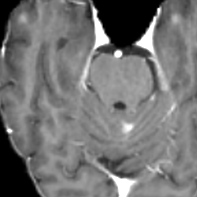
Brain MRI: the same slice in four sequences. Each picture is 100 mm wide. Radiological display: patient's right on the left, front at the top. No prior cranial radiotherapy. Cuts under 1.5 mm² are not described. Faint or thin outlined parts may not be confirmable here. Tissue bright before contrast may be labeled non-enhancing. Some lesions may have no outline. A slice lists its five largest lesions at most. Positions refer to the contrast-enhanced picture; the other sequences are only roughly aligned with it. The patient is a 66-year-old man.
T1-weighted post-gadolinium image.
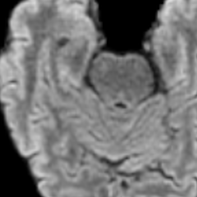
T2 FLAIR image.
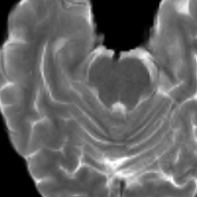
T2-weighted image.
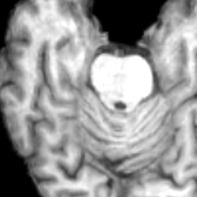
Pre-contrast T1-weighted image.
Findings: In the right temporal lobe there is an enhancing lesion, 6 × 5 mm. There is an enhancing lesion in the cerebellum near the midline, measuring 8 × 7 mm. No surrounding edema is seen on this slice.
Impression: Multiple brain metastases.